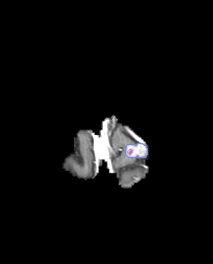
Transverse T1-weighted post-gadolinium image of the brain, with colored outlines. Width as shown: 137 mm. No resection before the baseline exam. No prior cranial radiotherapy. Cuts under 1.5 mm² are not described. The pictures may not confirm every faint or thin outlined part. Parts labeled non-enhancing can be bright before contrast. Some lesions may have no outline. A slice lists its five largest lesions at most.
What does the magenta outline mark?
The part labeled non-enhancing, 3 mm.
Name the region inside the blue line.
In the left frontoparietal region there is an enhancing lesion, 14 × 11 mm. It has a part labeled non-enhancing.